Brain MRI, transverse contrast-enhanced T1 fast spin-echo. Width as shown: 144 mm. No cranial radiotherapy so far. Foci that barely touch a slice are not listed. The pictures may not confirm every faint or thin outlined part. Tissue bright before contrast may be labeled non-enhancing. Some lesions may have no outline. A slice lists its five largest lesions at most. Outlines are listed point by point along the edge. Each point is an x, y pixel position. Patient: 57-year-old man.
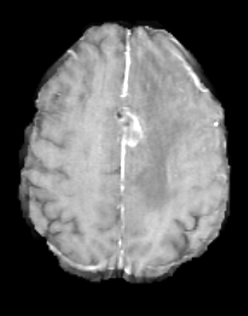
{"cavity": "in the left cerebral hemisphere, 22 × 13 mm; outline 125,111 134,113 144,126 144,137 134,149 125,146 128,140 128,139 124,136 123,114", "lesion 1": "enhancement along the surgical cavity near the midline, 25 × 15 mm in four parts, faint; largest parts at outline 123,136 129,138 126,143 123,141 and outline 127,147 131,147 134,150 128,150 and outline 129,107 131,107 134,111 137,112 139,116 143,117 145,120 145,123 147,124 147,135 145,137 145,140 137,146 138,144 138,141 139,141 141,138 144,136 144,128 141,125 140,121 136,117 135,117 135,115 130,112 128,112 128,108"}